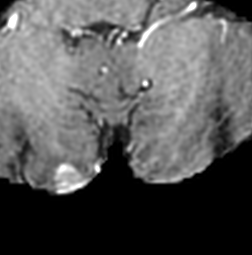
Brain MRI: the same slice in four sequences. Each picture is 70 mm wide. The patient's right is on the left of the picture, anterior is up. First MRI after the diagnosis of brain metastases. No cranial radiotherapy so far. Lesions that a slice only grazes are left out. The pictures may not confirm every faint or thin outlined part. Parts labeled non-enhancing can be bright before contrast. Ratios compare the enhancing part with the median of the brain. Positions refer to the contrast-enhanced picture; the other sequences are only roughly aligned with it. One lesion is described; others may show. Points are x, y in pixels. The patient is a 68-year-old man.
Post-contrast T1-weighted image.
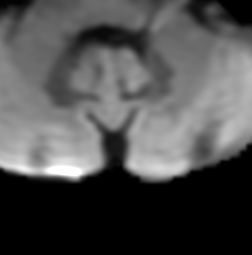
Diffusion-weighted image.
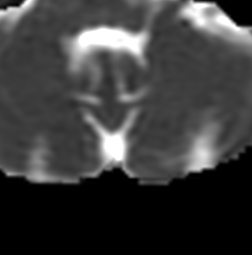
ADC map.
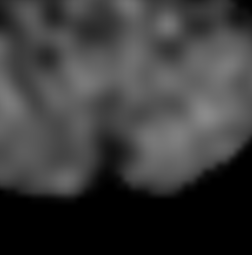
Arterial spin labeling perfusion image.
- An enhancing lesion, 10 × 9 mm, lies in the right cerebellar hemisphere. Location in the picture: (67, 179).
- The ADC of the enhancing part is about 0.9 times that of brain.
- The ASL signal of the enhancing part is about 1.3 times that of brain.